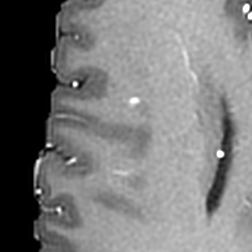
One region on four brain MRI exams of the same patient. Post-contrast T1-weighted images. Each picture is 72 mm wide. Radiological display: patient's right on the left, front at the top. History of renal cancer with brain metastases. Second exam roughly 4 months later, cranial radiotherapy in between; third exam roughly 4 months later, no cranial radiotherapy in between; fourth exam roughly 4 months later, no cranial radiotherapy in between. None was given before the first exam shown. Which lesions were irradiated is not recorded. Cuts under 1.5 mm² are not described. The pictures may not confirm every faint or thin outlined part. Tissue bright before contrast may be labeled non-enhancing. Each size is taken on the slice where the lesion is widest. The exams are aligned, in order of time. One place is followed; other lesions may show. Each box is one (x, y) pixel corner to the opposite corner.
First exam: 5 mm, 0.02 mL, box (127, 95) to (140, 108).
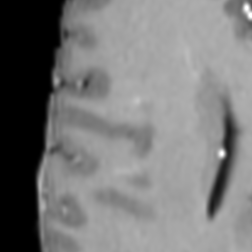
Second exam: 3 mm, 0.01 mL, faint, box (132, 98) to (142, 108).
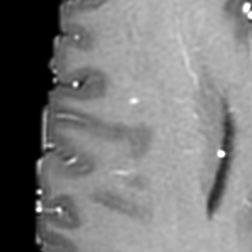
Third exam: 3 mm, 0.01 mL, box (130, 95) to (140, 105).
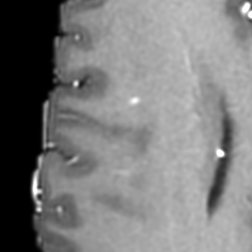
Fourth exam: 4 mm, 0.02 mL, box (130, 95) to (142, 105).
The images follow a lesion in the right frontal lobe. On the second exam, it measures 3 mm, previously 5 mm (volume 0.02 to 0.01 mL). On the third exam, it measures 3 mm, previously 3 mm (volume 0.01 to 0.01 mL). On the fourth exam, it measures 4 mm, previously 3 mm (volume 0.01 to 0.02 mL).